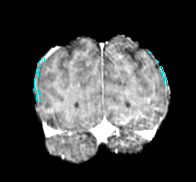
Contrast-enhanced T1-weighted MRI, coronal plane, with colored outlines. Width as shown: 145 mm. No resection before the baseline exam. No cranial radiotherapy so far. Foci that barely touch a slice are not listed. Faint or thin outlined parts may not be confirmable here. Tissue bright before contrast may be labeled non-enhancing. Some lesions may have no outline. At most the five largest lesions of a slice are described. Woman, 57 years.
Cyan: tumor.
Two lesions are outlined on this slice. There is a thin, surface-based enhancing metastasis over the right parieto-occipital region, measuring 34 mm from end to end in two parts. A sheet-like enhancing lesion, 27 mm from end to end in two parts, lies over the left parieto-occipital region. It is faint on this slice.